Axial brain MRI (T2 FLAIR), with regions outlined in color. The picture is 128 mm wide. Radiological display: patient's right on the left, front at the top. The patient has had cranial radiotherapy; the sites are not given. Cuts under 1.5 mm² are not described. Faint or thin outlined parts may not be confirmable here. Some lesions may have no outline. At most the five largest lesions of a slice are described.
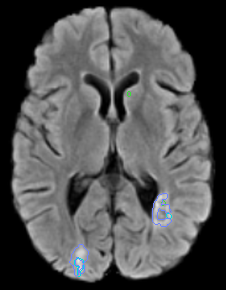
Green: tumor; cyan: part labeled non-enhancing; blue: FLAIR-bright signal (edema or treatment change).
- Four lesions are outlined on this slice.
- A metastasis, 10 × 5 mm, lies in the right parieto-occipital region. Surrounding edema measures 18 × 9 mm on this slice.
- A lesion, 2 mm, lies in the left cerebral hemisphere. No surrounding edema is seen on this slice.
- A lesion in the left cerebral hemisphere measures 2 mm. Surrounding edema measures 18 × 11 mm on this slice.
- In the left cerebral hemisphere there is a metastasis, 3 mm. The bright T2/FLAIR signal around it joins that of the neighboring lesion.